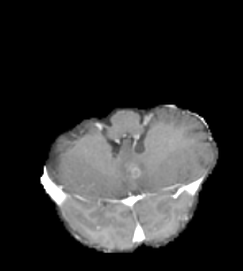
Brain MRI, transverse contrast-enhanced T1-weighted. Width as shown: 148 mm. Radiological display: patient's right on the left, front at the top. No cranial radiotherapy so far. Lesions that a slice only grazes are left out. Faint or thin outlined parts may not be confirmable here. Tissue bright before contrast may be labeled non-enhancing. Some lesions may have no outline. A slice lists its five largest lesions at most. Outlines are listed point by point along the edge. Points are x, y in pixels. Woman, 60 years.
- In the left medial cerebellum there is a faint lesion, 12 × 9 mm. Location in the picture: outline (127, 162) (134, 162) (138, 165) (141, 169) (141, 177) (131, 178) (131, 176) (136, 176) (138, 174) (138, 172) (136, 170) (135, 173) (132, 174) (129, 170) (127, 170) (124, 165).